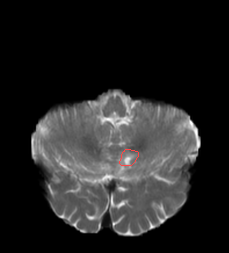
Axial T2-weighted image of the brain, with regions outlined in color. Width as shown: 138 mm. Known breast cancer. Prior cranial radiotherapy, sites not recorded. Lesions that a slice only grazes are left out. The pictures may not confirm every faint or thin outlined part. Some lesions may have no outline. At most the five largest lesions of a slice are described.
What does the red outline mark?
Edema, covering 0.7 cm² of this slice.